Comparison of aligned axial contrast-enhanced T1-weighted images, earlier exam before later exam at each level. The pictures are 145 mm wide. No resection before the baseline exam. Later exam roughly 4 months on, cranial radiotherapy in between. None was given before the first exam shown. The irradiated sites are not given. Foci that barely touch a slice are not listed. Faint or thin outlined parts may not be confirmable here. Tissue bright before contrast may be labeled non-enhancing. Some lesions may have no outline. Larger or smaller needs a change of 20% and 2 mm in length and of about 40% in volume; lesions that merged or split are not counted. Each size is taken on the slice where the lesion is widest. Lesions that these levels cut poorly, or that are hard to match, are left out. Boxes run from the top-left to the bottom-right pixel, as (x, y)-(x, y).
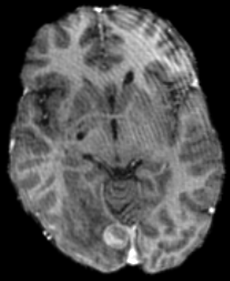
Level 1, earlier: lesion near the tentorium on the right, 19 mm, box (103, 224)-(127, 250).
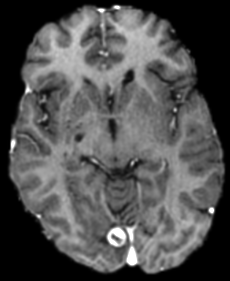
Level 1, later: the lesion near the tentorium on the right has shrunk from 19 to 14 mm (volume 2.3 to 1.0 mL), box (106, 227)-(125, 247).
Outlined metastases on the whole exam: one earlier, one now. Their total volume went from 2.3 to 1.0 mL. Among the lesions described: one smaller.